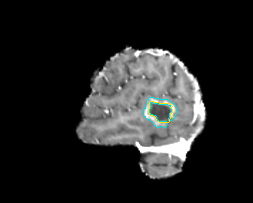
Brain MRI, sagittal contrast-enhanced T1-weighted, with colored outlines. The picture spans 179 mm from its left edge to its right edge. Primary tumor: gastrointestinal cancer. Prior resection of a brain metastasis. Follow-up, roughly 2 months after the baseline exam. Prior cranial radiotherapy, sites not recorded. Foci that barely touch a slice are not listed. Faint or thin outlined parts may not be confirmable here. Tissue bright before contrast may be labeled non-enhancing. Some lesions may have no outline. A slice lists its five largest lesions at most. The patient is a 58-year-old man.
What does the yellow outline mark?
Postoperative cavity in the left temporal lobe, 19 × 15 mm.
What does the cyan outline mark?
There is enhancing tissue at the cavity margin in the left temporal lobe, measuring 24 mm long and up to 5 mm thick.